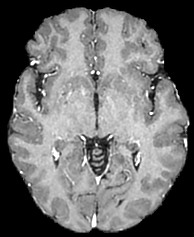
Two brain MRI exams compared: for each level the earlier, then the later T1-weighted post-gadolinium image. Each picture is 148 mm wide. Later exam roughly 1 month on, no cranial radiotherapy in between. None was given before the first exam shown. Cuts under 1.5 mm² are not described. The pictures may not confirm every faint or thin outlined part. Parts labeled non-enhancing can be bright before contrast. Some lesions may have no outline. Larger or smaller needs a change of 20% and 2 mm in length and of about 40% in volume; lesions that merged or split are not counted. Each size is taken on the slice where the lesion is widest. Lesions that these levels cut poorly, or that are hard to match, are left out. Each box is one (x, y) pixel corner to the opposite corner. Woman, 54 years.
Level 1, earlier: lesion in the left frontotemporal region, 5 mm, box (156, 93) to (161, 98).
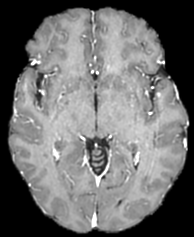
Level 1, later: the lesion in the left frontotemporal region measures 5 mm against 5 mm before (volume 0.02 to 0.04 mL), box (156, 92) to (161, 97).
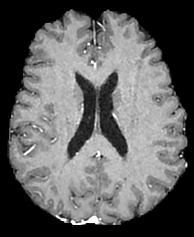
Level 2, earlier: no lesion outlined.
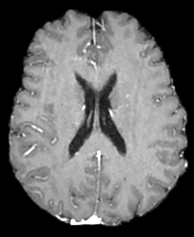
Level 2, later: the lesion in the left cerebral hemisphere has newly appeared (3 mm), box (126, 94) to (129, 97).
Findings: Among the lesions described: one new.